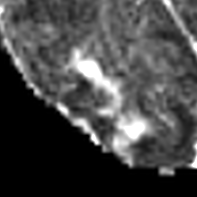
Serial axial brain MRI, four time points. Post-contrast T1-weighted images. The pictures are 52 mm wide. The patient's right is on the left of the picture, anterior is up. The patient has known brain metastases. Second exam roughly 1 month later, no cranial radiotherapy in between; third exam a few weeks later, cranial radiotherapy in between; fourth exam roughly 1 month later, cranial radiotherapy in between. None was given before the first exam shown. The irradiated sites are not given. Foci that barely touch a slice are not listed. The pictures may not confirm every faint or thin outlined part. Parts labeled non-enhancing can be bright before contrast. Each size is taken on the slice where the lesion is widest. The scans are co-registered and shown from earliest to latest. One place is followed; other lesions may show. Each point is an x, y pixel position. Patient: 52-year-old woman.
First exam: 14 mm across, 0.72 mL in two parts, (87, 66).
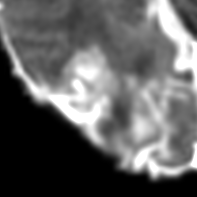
Second exam: 16 mm across, 0.47 mL, (72, 63).
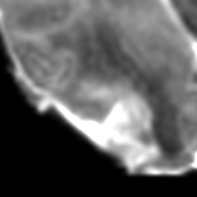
Third exam: 29 mm across, 1.1 mL, (131, 105).
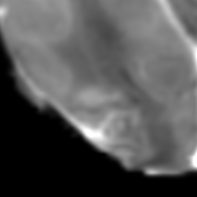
Fourth exam: 16 mm across, 0.55 mL in two parts, (95, 136).
Target: enhancing tissue at the cavity margin over the right cerebral hemisphere. On the second exam, it has a volume of 0.47 mL, previously 0.72 mL. On the third exam, it has grown from 16 to 29 mm. On the fourth exam, it has a volume of 0.55 mL, previously 1.1 mL.